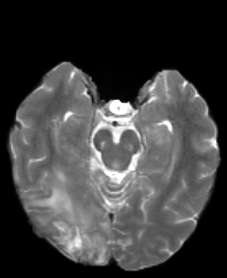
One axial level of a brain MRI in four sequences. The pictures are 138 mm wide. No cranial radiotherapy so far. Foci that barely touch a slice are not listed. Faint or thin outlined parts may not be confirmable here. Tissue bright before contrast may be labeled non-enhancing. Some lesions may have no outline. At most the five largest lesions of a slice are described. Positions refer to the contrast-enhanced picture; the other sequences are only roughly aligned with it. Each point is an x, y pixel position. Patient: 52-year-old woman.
T2-weighted image.
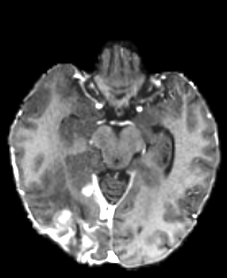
Post-contrast T1-weighted image.
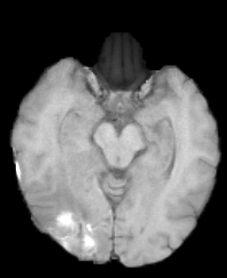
Unenhanced T1-weighted image.
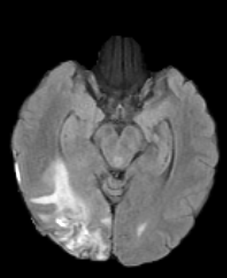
T2 FLAIR image.
Findings: Postoperative cavity near the tentorium on the right, 13 × 11 mm. T2/FLAIR-bright signal of 56 × 36 mm, edema or treatment change, borders it. Position: parts at (67, 220) and (64, 242). Enhancement along the surgical cavity in the right temporo-occipital region measures 16 mm long and up to 4 mm thick. The bright signal around the cavity reaches it. In the picture: (58, 225).
Impression: Enhancing tissue at the cavity margin in the right temporo-occipital region.